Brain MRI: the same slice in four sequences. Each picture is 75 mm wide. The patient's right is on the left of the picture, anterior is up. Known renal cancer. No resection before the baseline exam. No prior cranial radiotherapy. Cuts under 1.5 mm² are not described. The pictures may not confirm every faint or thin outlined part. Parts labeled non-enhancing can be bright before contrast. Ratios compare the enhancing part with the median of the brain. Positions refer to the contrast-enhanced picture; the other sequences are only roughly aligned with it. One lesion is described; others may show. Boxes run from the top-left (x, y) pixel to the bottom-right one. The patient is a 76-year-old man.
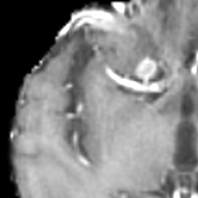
Contrast-enhanced T1-weighted image.
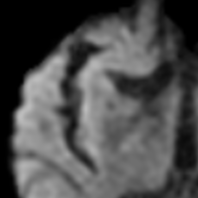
Diffusion-weighted image.
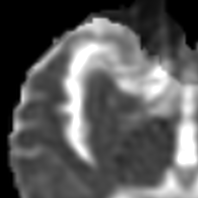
ADC map.
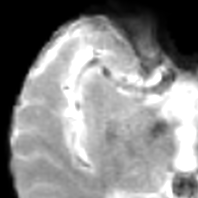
Susceptibility-weighted image.
{"lesion": "enhancing lesion in the right cerebral hemisphere, 11 × 8 mm, non-enhancing center; box (135, 56) to (156, 85)", "ADC": "ratio 1.6"}